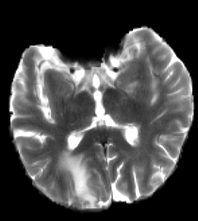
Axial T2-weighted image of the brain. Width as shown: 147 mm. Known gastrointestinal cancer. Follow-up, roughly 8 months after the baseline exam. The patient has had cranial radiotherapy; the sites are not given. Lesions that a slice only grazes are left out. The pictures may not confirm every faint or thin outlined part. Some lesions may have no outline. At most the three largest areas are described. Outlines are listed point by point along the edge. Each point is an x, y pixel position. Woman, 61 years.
Bright signal of 53 × 28 mm, edema or treatment change, lies around a 12 × 8 mm lesion in the right parieto-occipital region. Extent of the bright signal: outline (61, 151) (71, 154) (83, 154) (82, 162) (90, 174) (90, 185) (97, 193) (98, 204) (103, 207) (101, 210) (82, 210) (85, 206) (84, 202) (78, 199) (70, 201) (72, 197) (70, 178) (65, 173) (57, 172) (55, 167) (57, 155).